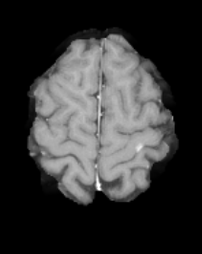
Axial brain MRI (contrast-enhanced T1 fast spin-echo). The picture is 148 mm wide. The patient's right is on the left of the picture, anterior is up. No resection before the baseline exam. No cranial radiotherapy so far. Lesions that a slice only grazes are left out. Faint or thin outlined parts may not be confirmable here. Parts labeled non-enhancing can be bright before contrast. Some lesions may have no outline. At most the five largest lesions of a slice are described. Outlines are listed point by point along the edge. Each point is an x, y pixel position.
- A metastasis, 6 × 4 mm, lies in the left frontoparietal region. Position: outline 139,143 143,144 141,151 137,150 137,146.